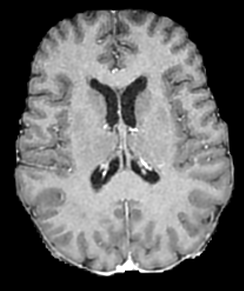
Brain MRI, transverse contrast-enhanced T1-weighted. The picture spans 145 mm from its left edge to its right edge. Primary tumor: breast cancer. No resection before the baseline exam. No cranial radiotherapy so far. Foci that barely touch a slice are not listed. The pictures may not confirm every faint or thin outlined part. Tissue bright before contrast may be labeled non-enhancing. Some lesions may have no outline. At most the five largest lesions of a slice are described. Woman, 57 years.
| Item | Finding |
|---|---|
| Lesions on this slice | 2 |
| Lesion 1 | sheet-like enhancing lesion over the right parieto-occipital region, 40 mm from end to end in three parts |
| Lesion 2 | plaque-like enhancing deposit over the left parieto-occipital region, 41 mm from end to end in three parts |